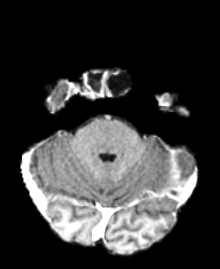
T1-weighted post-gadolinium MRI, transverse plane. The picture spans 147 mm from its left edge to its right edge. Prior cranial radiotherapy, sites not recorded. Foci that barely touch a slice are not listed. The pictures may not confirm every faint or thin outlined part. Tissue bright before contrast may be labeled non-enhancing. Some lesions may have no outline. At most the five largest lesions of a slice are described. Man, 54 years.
Findings: A metastasis near the tentorium on the left measures 22 × 8 mm.
Impression: Enhancing lesion near the tentorium on the left.